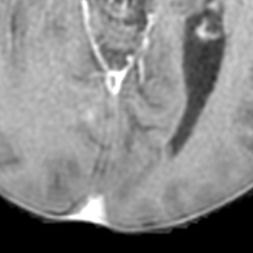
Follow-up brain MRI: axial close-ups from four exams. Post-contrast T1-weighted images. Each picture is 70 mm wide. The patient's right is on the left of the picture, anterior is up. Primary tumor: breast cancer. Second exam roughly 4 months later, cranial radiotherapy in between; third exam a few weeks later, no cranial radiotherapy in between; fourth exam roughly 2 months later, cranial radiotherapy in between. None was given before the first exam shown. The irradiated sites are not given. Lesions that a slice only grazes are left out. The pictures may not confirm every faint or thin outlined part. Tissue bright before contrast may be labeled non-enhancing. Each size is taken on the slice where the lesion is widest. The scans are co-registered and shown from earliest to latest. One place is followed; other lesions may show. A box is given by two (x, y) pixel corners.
First exam: 5 mm, 0.03 mL, faint, box (83, 109)-(96, 121).
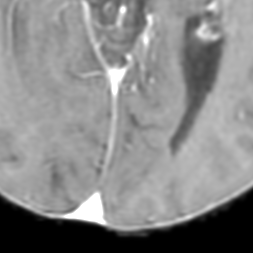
Second exam: no lesion outlined at this place.
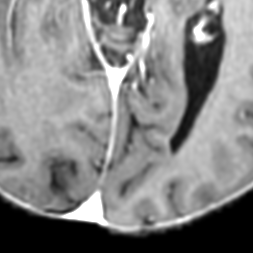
Third exam: no lesion outlined at this place.
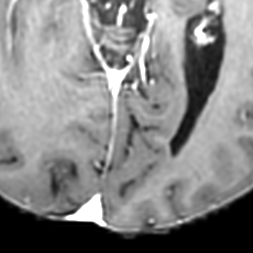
Fourth exam: no lesion outlined at this place.
Findings: The images follow a metastasis in the paramedian occipital region. On the second exam, it is not outlined any more (5 mm before). On the third exam, it still has no outline. On the fourth exam, it still has no outline.
Impression: Lesion in the paramedian occipital region: no longer outlined.